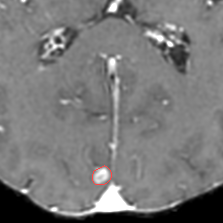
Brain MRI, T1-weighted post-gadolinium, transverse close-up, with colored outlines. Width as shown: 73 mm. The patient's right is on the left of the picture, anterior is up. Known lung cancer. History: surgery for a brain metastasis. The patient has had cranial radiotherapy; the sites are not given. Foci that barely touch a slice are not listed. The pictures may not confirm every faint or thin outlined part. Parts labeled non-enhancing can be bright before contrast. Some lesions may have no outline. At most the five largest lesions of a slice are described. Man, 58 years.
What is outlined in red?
A metastasis in the paramedian occipital region measures 7 × 6 mm.